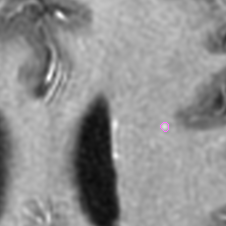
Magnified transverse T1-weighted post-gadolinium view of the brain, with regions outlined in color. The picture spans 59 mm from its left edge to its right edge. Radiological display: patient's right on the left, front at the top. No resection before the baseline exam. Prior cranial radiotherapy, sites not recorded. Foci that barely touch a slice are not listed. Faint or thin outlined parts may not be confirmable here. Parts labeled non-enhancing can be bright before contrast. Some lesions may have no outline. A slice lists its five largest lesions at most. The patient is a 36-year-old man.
Magenta: tumor.
A lesion in the left fronto-insular region measures 2 mm. It is faint on this slice.